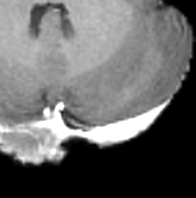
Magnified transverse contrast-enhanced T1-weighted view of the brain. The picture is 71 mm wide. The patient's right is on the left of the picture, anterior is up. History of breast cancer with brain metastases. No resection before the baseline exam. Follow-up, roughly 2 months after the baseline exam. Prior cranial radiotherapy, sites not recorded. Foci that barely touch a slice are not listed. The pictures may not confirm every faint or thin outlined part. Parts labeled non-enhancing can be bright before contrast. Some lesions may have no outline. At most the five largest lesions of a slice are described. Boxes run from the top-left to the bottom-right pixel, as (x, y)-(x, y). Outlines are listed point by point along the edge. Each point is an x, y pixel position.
A plaque-like enhancing deposit on the right measures 21 mm long and up to 4 mm thick in the part shown. In the picture: outline (0, 143) (9, 145) (13, 149) (26, 149) (26, 152) (33, 157) (41, 157) (45, 153) (54, 153) (56, 161) (50, 163) (46, 159) (43, 163) (22, 164) (12, 153) (0, 151). Near the midline there is a metastasis, 5 mm. In the picture: box (42, 149)-(55, 152).